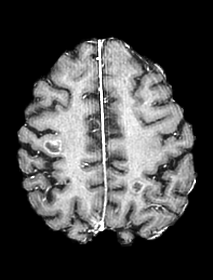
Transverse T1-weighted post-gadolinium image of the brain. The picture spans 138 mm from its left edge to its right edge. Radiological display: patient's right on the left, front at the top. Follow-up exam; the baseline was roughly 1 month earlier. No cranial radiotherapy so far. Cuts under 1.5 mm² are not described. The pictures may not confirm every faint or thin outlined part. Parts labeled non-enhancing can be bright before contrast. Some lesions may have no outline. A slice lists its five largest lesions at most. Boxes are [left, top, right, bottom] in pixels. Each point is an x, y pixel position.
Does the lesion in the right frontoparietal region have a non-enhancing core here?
Yes, a non-enhancing core is outlined in it.
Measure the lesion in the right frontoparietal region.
About 14 × 12 mm.